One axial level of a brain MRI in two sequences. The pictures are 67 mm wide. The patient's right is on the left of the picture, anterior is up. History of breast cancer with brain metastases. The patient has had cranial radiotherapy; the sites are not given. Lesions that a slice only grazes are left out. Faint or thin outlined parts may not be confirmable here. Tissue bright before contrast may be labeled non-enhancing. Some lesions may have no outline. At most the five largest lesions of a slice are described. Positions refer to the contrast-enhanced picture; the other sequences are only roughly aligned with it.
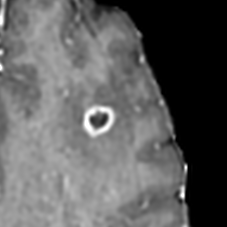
Post-contrast T1-weighted image.
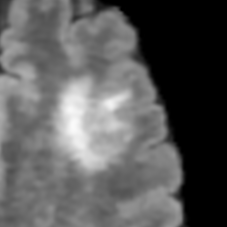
T2 FLAIR image.
There is an enhancing metastasis in the left frontal lobe, measuring 12 × 10 mm. It has a non-enhancing center. T2/FLAIR-bright signal around it, in keeping with edema, spans 29 × 27 mm.